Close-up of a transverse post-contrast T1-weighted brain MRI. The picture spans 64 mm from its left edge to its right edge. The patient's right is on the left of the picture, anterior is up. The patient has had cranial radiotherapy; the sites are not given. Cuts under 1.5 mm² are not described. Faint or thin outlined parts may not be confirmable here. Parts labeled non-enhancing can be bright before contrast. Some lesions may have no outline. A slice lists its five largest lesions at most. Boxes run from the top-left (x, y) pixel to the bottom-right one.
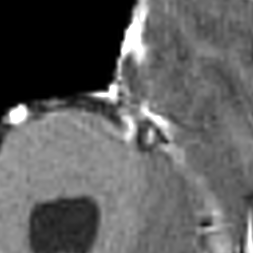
Findings: A metastasis, 7 × 4 mm, lies in the left posterior fossa. Position: box (121, 115) to (138, 141).
Impression: Enhancing nodule in the left posterior fossa.